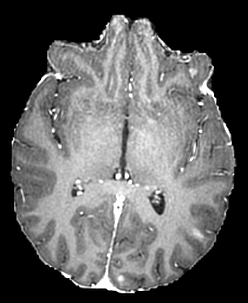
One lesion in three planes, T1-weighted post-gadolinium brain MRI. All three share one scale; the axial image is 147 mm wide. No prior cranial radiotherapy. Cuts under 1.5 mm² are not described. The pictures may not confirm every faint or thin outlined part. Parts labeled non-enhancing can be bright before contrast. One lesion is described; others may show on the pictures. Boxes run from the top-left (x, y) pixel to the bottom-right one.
Axial: 5 × 4 mm, box (117, 274) to (124, 282).
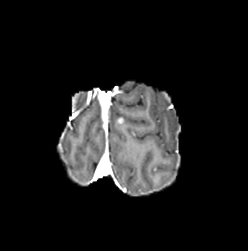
Coronal: 5 × 5 mm, box (117, 117) to (124, 124).
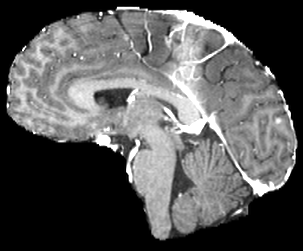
Sagittal: 6 × 5 mm, box (274, 117) to (283, 124).
- The images show an enhancing metastasis in the paramedian occipital region.
- It measures 5 × 4 mm in the axial plane and 4 mm in total height, with a volume of 0.05 mL.